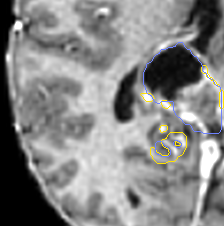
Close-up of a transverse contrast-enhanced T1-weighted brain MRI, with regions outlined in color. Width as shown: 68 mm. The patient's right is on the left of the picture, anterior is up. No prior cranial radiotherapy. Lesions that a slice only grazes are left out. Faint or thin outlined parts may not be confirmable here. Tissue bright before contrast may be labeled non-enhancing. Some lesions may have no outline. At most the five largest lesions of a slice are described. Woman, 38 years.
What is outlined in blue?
There is a surgical cavity in the right cerebral hemisphere, 31 × 19 mm on this slice.
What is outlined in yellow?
In the right cerebral hemisphere there is enhancement along the surgical cavity, 4 mm. Enhancing tissue at the cavity margin in the right parieto-occipital region measures 12 × 8 mm. Enhancing tissue at the cavity margin in the right parietal lobe measures 2 mm. Enhancement along the surgical cavity in the right cerebral hemisphere measures 3 mm. Near the midline there is enhancement along the surgical cavity, 14 × 3 mm in two parts.